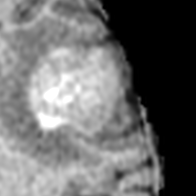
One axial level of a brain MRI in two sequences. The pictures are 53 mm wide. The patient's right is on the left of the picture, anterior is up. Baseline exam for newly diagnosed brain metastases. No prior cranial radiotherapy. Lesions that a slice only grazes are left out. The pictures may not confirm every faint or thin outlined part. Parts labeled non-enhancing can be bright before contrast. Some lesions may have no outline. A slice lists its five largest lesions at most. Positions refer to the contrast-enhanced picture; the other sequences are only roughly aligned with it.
Post-contrast T1-weighted image.
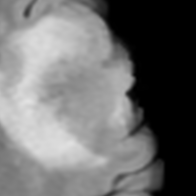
T2 FLAIR image.
Findings: An enhancing mass in the left frontal lobe measures 28 × 26 mm. Bright T2/FLAIR signal (edema) of 44 × 35 mm surrounds it.
Impression: Enhancing lesion in the left frontal lobe.